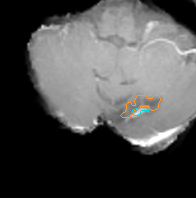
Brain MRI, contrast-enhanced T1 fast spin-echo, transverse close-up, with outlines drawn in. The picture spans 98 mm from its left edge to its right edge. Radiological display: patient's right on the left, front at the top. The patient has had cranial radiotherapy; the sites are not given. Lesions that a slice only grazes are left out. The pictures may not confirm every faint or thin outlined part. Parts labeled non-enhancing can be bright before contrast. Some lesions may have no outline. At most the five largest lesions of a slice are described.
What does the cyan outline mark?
Enhancing tissue at the cavity margin in the left cerebellar hemisphere measures 9 × 4 mm.
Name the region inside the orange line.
A resection cavity of 21 × 10 mm lies in the left cerebellar hemisphere.